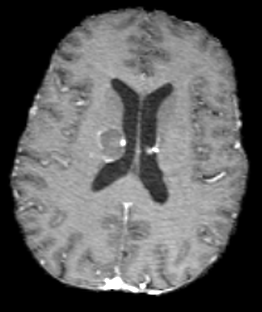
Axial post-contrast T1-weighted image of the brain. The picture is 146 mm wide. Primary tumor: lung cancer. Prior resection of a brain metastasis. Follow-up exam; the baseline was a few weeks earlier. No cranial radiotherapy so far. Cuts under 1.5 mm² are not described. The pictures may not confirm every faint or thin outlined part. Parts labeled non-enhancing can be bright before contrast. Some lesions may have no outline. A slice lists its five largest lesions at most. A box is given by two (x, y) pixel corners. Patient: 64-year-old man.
- A metastatic lesion in the right subinsular region measures 21 × 17 mm. Location in the picture: box (94, 126)-(122, 163).